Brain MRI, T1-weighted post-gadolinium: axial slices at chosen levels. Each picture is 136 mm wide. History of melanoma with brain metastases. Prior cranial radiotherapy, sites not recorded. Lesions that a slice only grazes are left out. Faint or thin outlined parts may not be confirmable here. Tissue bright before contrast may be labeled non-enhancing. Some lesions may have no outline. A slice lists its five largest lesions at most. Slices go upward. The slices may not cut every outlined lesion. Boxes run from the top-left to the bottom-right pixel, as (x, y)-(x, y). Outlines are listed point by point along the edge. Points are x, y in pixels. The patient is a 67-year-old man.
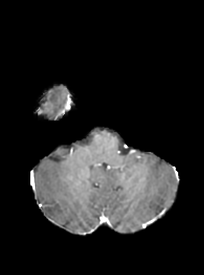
Slice 1: No metastasis recorded here.
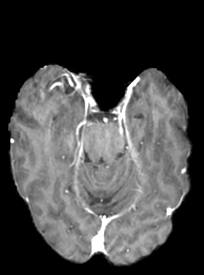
Slice 2: No metastasis recorded here.
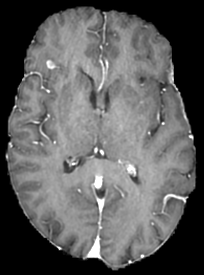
Slice 3: Enhancing metastasis in the right frontal lobe, 9 × 7 mm.
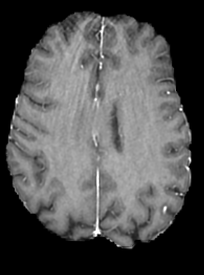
Slice 4: No metastasis recorded here.
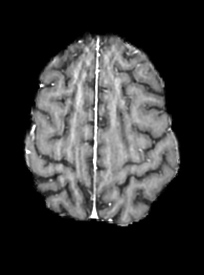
Slice 5: No lesion marked on this slice.
- A single metastasis is outlined in the right frontal lobe: 9 × 7 mm, 0.21 mL.